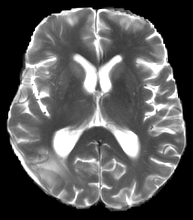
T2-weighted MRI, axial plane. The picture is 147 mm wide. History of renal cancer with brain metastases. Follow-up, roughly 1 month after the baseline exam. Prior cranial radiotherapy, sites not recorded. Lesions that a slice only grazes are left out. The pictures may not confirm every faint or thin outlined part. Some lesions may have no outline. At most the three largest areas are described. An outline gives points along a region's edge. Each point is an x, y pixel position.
- Bright signal of 45 × 26 mm borders the surgical cavity in the right cerebral hemisphere. Extent of the bright signal: outline 41,144 45,144 49,147 53,148 62,158 69,163 74,175 75,176 82,175 84,178 84,182 80,183 76,179 73,179 71,181 67,181 64,178 61,178 53,187 49,187 45,183 42,182 39,178 39,172 45,168 50,159 46,152 38,153 36,150 36,147.